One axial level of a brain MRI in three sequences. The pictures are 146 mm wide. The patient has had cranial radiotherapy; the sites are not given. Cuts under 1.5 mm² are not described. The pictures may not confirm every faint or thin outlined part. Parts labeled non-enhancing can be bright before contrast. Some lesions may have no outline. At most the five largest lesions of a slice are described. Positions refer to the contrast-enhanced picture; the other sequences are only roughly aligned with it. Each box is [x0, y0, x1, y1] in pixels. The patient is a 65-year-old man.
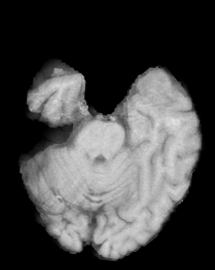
Pre-contrast T1-weighted image.
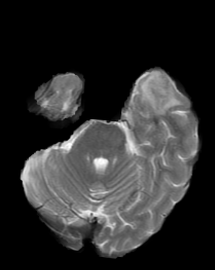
T2-weighted image.
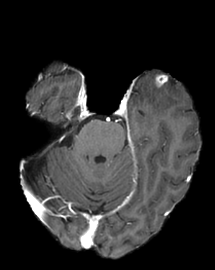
Contrast-enhanced T1-weighted image.
- In the left temporal lobe there is a metastatic lesion, 12 × 10 mm. A non-enhancing core lies within it. Edema of 13 × 10 mm is outlined next to it on this slice. Location in the picture: box [155, 74, 169, 89].